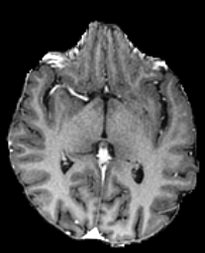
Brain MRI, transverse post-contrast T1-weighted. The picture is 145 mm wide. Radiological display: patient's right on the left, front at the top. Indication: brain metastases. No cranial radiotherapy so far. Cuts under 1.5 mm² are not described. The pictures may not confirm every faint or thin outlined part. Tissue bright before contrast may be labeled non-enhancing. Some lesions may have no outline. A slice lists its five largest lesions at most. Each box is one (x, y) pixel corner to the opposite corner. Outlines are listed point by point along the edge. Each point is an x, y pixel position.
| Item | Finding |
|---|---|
| Lesions on this slice | 4 |
| Lesion 1 | enhancing metastasis at the surface of the right temporal lobe, 5 × 4 mm; outline 7,139 14,140 9,147 |
| Lesion 2 | lesion at the surface of the right temporal lobe, 3 mm, faint; box (8, 132) to (11, 136) |
| Lesion 3 | enhancing lesion in the right parieto-occipital region, 4 mm; box (74, 221) to (79, 223) |
| Lesion 4 | lesion in the paramedian frontal region, 2 mm, faint; box (102, 77) to (104, 80) |